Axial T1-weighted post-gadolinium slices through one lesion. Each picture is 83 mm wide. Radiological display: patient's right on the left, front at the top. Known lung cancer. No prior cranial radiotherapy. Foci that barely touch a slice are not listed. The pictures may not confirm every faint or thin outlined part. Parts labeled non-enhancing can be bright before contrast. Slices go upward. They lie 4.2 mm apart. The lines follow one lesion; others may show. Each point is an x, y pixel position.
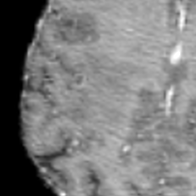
Slice 1: the lesion has no outline here.
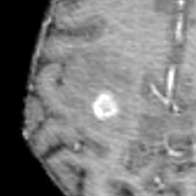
Slice 2: 13 × 13 mm, with a part labeled non-enhancing, (104, 106).
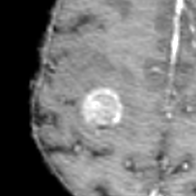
Slice 3: 20 × 19 mm, with a part labeled non-enhancing, (102, 106).
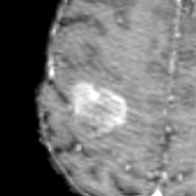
Slice 4: 28 × 23 mm, with a part labeled non-enhancing, (99, 110).
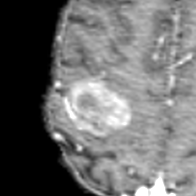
Slice 5: 31 × 24 mm, with a part labeled non-enhancing, (96, 110).
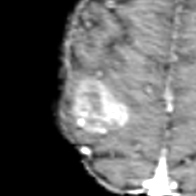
Slice 6: 28 × 22 mm, with a part labeled non-enhancing, (98, 110).
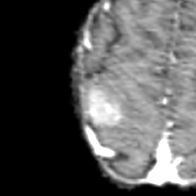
Slice 7: 20 × 15 mm, with a part labeled non-enhancing, (103, 110).
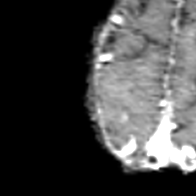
Slice 8: the lesion has no outline here.
The images show a metastasis in the right frontoparietal region. Overall size: 31 × 24 mm axially, 27 mm craniocaudally; volume 8.1 mL. The part labeled non-enhancing makes up 62% of its volume.